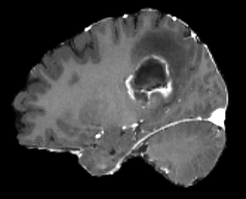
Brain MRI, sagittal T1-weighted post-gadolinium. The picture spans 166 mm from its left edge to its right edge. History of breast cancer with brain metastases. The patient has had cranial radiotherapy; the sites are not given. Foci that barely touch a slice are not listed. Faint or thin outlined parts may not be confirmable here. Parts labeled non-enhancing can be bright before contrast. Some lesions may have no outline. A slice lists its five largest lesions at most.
- A resection cavity of 31 × 24 mm lies in the right cerebral hemisphere.
- There is enhancing tissue at the cavity margin in the right cerebral hemisphere, measuring 35 mm long and up to 7 mm thick.